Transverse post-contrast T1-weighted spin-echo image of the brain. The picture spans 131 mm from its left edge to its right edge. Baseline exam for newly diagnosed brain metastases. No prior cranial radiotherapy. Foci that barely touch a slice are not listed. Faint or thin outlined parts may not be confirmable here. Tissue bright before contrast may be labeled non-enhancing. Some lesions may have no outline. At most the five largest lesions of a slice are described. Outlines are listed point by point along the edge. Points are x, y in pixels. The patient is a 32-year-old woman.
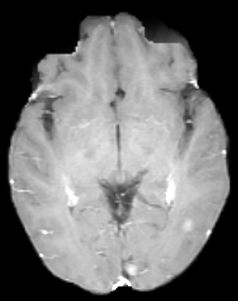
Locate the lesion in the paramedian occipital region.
Outline 130,263 136,264 136,270 133,272 133,275 127,271 128,264.
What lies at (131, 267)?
A metastasis, 7 × 6 mm, lies in the paramedian occipital region.